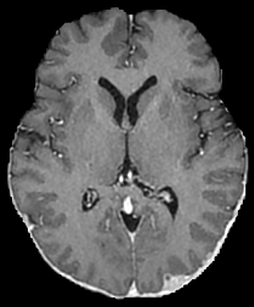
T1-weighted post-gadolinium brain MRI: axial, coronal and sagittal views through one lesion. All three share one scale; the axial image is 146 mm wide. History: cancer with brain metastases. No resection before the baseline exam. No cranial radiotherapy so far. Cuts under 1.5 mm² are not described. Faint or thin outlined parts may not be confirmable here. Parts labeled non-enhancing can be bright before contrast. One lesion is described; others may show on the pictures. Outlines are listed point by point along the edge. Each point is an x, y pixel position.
Axial: 85 mm long and up to 9 mm thick, outline (245, 185) (245, 199) (243, 204) (238, 211) (238, 216) (215, 260) (199, 277) (186, 284) (180, 290) (164, 295) (161, 298) (149, 298) (147, 294) (155, 294) (162, 290) (164, 285) (164, 275) (182, 274) (190, 276) (203, 265) (203, 260) (207, 259) (206, 255) (215, 250) (217, 242) (223, 236) (227, 225) (232, 219) (233, 210) (244, 191).
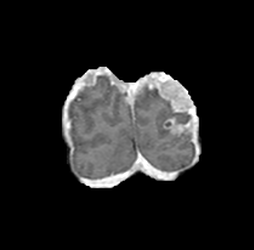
Coronal: 56 mm long and up to 13 mm thick, outline (151, 72) (164, 72) (167, 75) (170, 75) (177, 80) (191, 96) (193, 104) (196, 107) (196, 114) (199, 118) (198, 141) (200, 155) (197, 156) (195, 154) (195, 146) (191, 141) (191, 133) (172, 136) (163, 128) (164, 120) (166, 118) (175, 118) (180, 124) (186, 124) (192, 117) (187, 112) (176, 113) (172, 109) (169, 101) (163, 99) (155, 88) (151, 90) (148, 87) (144, 76).
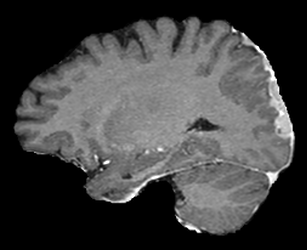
Sagittal: 73 mm long and up to 11 mm thick, outline (241, 33) (244, 33) (255, 45) (258, 45) (260, 50) (264, 52) (270, 61) (277, 79) (279, 92) (287, 107) (290, 121) (293, 124) (294, 148) (290, 148) (289, 138) (283, 139) (278, 137) (274, 131) (274, 121) (279, 113) (270, 106) (271, 97) (268, 88) (269, 83) (267, 79) (271, 74) (265, 69) (263, 64) (263, 55) (253, 46) (244, 45) (244, 39).
The images show a sheet-like enhancing lesion over the left cerebral hemisphere. It extends over 85 mm in the axial plane and 75 mm in height; volume 13 mL.